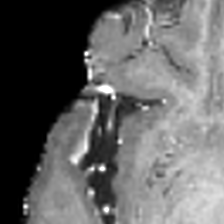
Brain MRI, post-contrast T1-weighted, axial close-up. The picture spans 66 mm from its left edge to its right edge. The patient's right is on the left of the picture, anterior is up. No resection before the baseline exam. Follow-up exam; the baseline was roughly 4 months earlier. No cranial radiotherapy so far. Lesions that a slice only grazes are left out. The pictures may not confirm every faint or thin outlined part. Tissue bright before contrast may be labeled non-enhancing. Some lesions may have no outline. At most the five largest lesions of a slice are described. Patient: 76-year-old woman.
A plaque-like enhancing deposit, 30 mm from end to end in two parts in the part shown, lies over the right frontotemporal region. There is a metastatic lesion in the right frontotemporal region, measuring 6 × 3 mm.